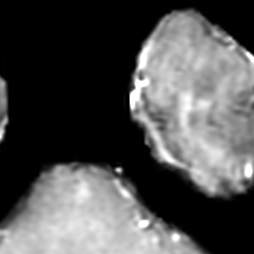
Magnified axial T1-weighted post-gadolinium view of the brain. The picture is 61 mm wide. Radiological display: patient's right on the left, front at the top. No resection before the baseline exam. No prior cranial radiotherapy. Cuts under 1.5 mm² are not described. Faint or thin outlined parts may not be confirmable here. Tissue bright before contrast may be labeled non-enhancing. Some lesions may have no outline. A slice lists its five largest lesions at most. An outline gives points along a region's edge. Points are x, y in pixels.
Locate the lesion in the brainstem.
Outline (81, 179) (87, 182) (93, 193) (86, 204) (74, 199).
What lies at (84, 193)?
In the brainstem there is an enhancing metastasis, 6 × 4 mm.